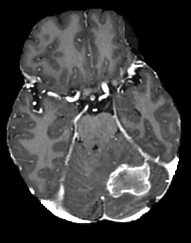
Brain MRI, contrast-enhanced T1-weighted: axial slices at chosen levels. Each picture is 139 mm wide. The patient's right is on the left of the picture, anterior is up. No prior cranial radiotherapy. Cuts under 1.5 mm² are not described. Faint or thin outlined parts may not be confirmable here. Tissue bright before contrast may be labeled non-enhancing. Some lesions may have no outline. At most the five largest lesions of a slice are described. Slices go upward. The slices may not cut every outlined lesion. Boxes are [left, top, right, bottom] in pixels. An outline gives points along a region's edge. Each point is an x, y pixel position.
Slice 1: Enhancing tissue at the cavity margin in the left cerebellar hemisphere, 32 × 26 mm in two parts, parts at (114, 174) and (147, 180); surgical cavity near the tentorium on the left, 33 × 24 mm; (136, 180).
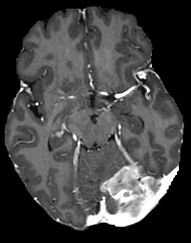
Slice 2: Enhancement along the surgical cavity in the left cerebellar hemisphere, 36 × 28 mm in four parts, largest parts at (102, 187) and (121, 199) and (133, 197); surgical cavity near the tentorium on the left, 32 × 29 mm; parts at (128, 180) and (119, 209).
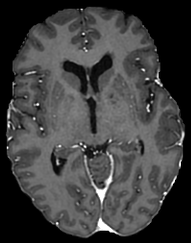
Slice 3: No lesion marked on this slice.
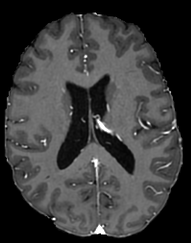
Slice 4: No metastasis recorded here.
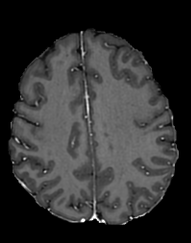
Slice 5: No metastasis recorded here.
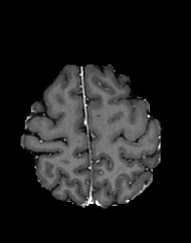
Slice 6: No lesion marked on this slice.
{"cavity": "near the tentorium on the left, 37 × 32 mm, with 3.2 mL of enhancing tissue at its margin"}